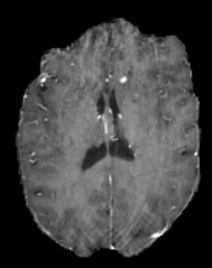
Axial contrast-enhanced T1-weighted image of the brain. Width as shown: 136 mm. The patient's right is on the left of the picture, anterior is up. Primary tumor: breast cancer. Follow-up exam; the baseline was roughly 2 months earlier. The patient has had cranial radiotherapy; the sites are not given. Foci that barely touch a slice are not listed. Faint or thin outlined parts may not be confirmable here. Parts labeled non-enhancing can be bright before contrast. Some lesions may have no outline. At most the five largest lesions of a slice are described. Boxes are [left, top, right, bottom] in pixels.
Findings: An enhancing metastasis in the left cerebral hemisphere measures 6 × 5 mm. In the picture: box [119, 76, 128, 84].
Impression: Metastasis in the left cerebral hemisphere.